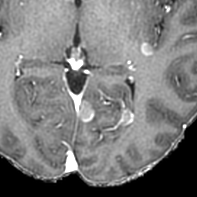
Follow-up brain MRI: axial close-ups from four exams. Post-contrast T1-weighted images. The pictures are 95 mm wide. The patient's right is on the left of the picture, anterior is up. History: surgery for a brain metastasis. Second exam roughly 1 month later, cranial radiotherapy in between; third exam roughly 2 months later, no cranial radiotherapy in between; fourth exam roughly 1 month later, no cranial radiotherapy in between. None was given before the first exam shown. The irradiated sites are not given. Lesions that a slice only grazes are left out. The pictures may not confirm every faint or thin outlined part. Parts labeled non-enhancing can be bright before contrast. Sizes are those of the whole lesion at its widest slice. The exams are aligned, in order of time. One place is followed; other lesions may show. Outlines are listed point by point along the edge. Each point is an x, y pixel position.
First exam: 9 × 7 mm, 0.19 mL, outline 125,108 135,114 135,121 128,127 119,121.
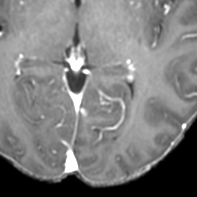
Second exam: no lesion outlined at this place.
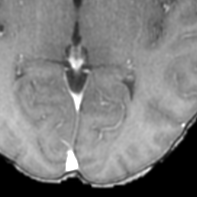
Third exam: no lesion outlined at this place.
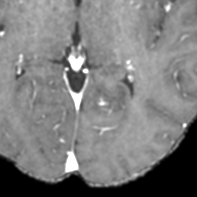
Fourth exam: no lesion outlined at this place.
- A lesion in the left parieto-occipital region is followed.
- On the second exam, it is no longer outlined (previously 9 mm).
- On the third exam, it still has no outline.
- On the fourth exam, it still has no outline.